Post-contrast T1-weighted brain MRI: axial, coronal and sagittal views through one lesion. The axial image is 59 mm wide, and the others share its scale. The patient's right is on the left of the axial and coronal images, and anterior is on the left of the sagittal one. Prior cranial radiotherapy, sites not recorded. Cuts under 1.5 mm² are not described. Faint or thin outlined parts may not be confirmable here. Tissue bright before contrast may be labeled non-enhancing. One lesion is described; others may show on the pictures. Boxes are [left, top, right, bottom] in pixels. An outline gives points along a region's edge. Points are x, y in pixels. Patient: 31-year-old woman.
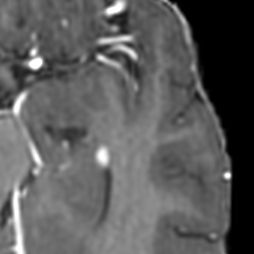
Axial: 5 × 4 mm, outline 99,145 109,149 105,169 94,163 94,149.
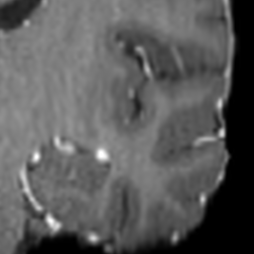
Coronal: 4 mm, box [95, 146, 108, 162].
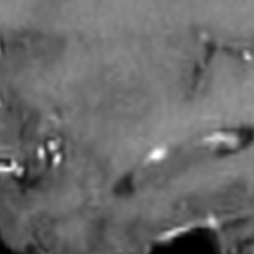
Sagittal: 6 × 4 mm, outline 156,144 173,152 163,163 146,158.
{"lesion": "enhancing nodule in the left cerebral hemisphere", "size": "5 × 4 mm axial, 4 mm high, 0.04 mL"}